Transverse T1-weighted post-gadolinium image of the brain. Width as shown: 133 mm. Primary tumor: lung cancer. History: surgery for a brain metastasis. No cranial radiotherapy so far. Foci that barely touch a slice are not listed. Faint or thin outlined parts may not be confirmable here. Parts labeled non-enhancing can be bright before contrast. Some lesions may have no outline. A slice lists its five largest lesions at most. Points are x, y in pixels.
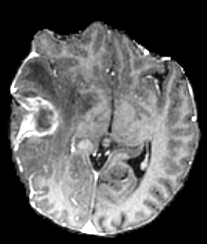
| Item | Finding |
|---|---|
| Cavity | in the right cerebral hemisphere, 38 × 31 mm; (35, 117) |
| Lesion 1 | enhancing metastasis on the right, 8 × 7 mm; (85, 143) |